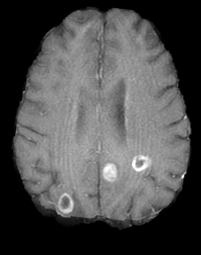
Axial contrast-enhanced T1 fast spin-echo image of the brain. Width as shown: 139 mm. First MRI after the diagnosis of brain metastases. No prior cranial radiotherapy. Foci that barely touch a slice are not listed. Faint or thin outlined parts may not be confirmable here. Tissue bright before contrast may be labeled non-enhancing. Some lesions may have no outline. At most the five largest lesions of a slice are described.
Three lesions are outlined on this slice. A centrally non-enhancing metastasis, 15 × 12 mm, lies in the right parietal lobe. A rim of enhancement surrounds a non-enhancing core. A metastatic lesion, 13 × 12 mm, lies in the left parietal lobe. A rim of enhancement surrounds a non-enhancing core. An enhancing metastasis in the left frontoparietal region measures 14 × 11 mm. A non-enhancing core lies within it.